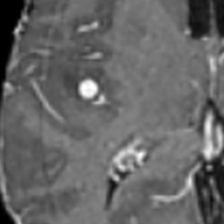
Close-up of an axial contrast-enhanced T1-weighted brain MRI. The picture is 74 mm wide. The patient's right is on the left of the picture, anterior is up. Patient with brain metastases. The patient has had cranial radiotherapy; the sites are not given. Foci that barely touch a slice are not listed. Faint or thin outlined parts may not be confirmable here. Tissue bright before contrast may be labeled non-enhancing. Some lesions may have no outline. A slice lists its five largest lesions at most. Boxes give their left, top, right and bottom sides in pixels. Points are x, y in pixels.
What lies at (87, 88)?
There is a metastasis in the right subinsular region, measuring 7 × 6 mm.
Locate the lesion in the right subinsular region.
Box left=78, top=80, right=98, bottom=98.